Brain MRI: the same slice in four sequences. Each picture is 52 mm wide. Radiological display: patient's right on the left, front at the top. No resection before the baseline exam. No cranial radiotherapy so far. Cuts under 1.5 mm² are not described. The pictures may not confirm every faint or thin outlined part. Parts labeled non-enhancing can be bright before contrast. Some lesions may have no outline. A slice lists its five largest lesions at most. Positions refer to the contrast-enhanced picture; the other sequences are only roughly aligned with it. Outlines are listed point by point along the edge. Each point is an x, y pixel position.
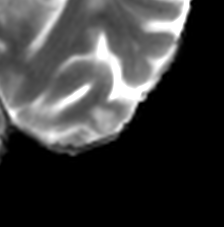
T2-weighted image.
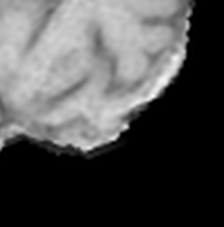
Pre-contrast T1-weighted image.
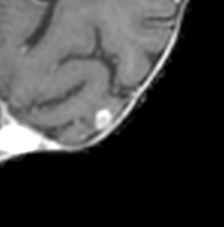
Contrast-enhanced T1-weighted image.
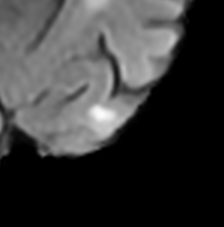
FLAIR image.
In the left occipital lobe there is an enhancing nodule, 6 × 5 mm. Bright T2/FLAIR signal (edema) of 5 × 3 mm is outlined beside it. In the picture: outline 105,106 115,112 115,121 97,133 91,117.